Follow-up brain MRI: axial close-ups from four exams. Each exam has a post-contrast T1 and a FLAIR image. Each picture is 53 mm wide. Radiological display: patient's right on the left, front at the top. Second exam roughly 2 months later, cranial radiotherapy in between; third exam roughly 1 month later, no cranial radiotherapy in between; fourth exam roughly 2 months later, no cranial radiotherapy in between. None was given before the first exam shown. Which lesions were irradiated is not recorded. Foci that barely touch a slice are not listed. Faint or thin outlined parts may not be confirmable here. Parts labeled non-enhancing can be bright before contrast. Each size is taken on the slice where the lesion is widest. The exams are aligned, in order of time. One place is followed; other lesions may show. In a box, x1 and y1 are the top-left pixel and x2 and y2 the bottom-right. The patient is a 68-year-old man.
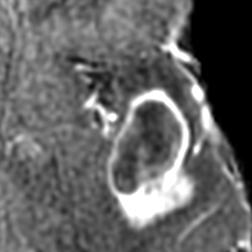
First exam: 31 × 21 mm, 9.3 mL, box x1=105 y1=88 x2=195 y2=231.
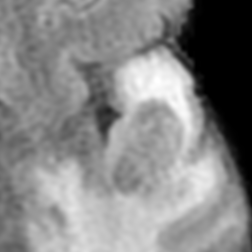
First exam, FLAIR: edema 46 × 23 mm at this level, 59 mL in all.
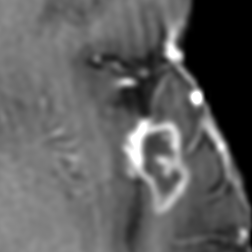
Second exam: 21 × 8 mm, 2.3 mL, box x1=124 y1=121 x2=191 y2=218.
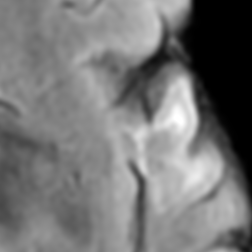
Second exam, FLAIR: edema 26 × 12 mm at this level, 2.6 mL in all.
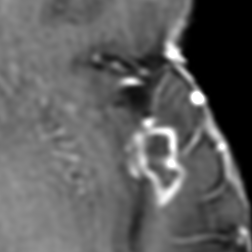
Third exam: 20 × 11 mm, 1.5 mL, box x1=131 y1=123 x2=185 y2=211.
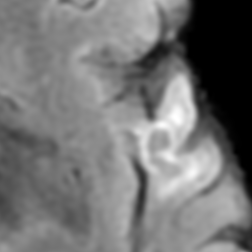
Third exam, FLAIR: edema 23 × 12 mm at this level, 1.4 mL in all.
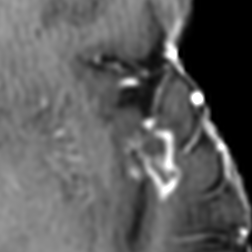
Fourth exam: 17 × 10 mm, 0.85 mL, box x1=142 y1=128 x2=181 y2=201.
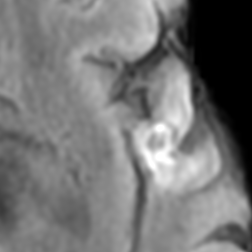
Fourth exam, FLAIR: edema 8 × 7 mm at this level, 0.35 mL in all.
A lesion in the left cerebral hemisphere is followed. On the second exam, it is smaller: 21 mm, previously 31 mm. On the third exam, it measures 20 mm, previously 21 mm (volume 2.3 to 1.5 mL). On the fourth exam, it measures 17 mm against 20 mm before (volume 1.5 to 0.85 mL). Over the same time the edema decreased from 59 to 0.35 mL.